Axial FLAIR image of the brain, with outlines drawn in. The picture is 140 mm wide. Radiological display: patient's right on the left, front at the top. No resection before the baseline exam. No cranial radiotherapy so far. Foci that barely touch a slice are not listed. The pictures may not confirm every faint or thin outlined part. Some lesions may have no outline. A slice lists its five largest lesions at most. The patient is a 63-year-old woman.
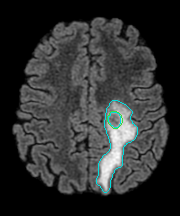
Green: tumor; cyan: FLAIR-bright signal (edema).
Findings: There is a metastasis in the left frontoparietal region, measuring 13 × 11 mm. Surrounding edema measures 72 × 27 mm on this slice.